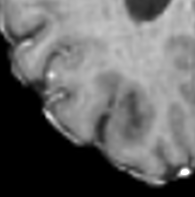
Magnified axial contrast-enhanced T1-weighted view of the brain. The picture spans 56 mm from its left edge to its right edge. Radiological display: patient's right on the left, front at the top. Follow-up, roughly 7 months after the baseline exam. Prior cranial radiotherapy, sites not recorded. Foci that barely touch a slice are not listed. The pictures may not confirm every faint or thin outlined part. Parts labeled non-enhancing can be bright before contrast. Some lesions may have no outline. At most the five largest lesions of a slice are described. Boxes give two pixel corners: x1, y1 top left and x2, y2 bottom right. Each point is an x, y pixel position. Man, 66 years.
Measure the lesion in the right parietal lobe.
About 3 mm.
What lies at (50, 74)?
An enhancing nodule in the right parietal lobe measures 3 mm.
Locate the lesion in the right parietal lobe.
Box x1=45 y1=70 x2=55 y2=79.